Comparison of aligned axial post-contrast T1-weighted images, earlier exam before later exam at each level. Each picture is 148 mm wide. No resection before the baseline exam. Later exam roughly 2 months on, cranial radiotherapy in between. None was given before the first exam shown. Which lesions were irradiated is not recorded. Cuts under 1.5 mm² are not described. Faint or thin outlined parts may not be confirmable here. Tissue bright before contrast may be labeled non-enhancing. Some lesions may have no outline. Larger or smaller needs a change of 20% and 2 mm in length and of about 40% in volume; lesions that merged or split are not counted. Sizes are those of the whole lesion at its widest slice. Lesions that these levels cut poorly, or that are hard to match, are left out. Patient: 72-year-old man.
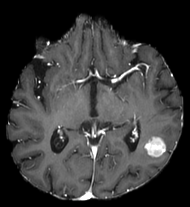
Level 1, earlier: lesion in the left temporoparietal region, 19 mm.
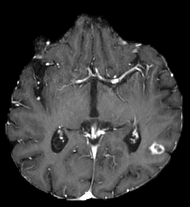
Level 1, later: the lesion in the left temporoparietal region is smaller: 13 mm, previously 19 mm.
Among the lesions described: one smaller.